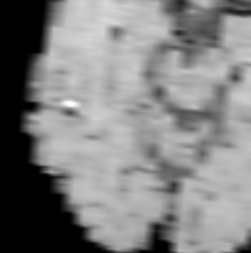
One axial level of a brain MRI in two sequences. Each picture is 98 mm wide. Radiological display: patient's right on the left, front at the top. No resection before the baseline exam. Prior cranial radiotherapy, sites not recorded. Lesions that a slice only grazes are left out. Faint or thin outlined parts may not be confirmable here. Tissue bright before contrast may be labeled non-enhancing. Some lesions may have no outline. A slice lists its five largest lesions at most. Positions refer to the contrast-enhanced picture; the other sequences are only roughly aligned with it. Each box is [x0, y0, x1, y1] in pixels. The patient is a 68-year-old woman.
Pre-contrast T1-weighted image.
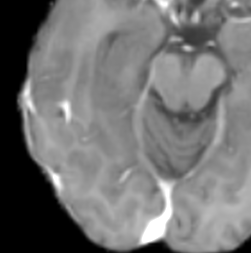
Post-contrast T1-weighted image.
In the right temporal lobe there is enhancing tissue at the cavity margin, 10 × 5 mm. In the picture: box [59, 100, 71, 123].